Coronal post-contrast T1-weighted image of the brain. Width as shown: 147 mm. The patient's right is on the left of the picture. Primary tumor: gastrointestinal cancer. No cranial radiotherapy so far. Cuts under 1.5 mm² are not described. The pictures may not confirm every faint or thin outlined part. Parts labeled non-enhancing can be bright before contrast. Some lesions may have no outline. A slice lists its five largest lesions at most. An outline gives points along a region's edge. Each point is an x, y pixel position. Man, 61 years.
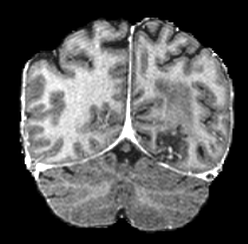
- There is a surgical cavity near the tentorium on the left, 22 × 17 mm on this slice. Position: outline (157, 133) (185, 133) (186, 138) (184, 140) (186, 145) (175, 148) (175, 154) (166, 155) (165, 158) (158, 159) (157, 149) (154, 146) (155, 142) (153, 140) (153, 136).